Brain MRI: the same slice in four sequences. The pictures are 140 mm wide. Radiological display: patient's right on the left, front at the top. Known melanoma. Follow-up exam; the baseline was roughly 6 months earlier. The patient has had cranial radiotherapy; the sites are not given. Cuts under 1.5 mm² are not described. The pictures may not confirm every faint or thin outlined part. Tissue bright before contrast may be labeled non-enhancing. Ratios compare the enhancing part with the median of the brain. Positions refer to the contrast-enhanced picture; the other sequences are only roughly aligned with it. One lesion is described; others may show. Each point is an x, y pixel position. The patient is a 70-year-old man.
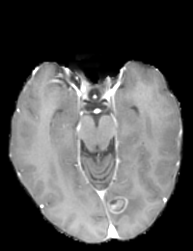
Post-contrast T1-weighted image.
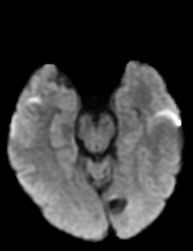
Diffusion-weighted image.
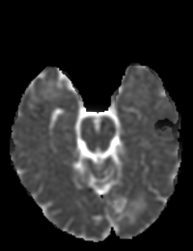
ADC map.
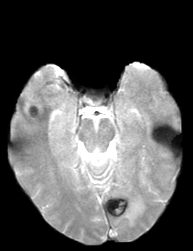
Susceptibility-weighted image.
A metastatic lesion, 16 × 13 mm, lies near the tentorium on the left. It enhances as a rim around a non-enhancing center. Location in the picture: (118, 204).